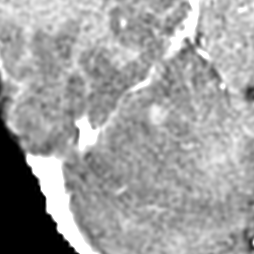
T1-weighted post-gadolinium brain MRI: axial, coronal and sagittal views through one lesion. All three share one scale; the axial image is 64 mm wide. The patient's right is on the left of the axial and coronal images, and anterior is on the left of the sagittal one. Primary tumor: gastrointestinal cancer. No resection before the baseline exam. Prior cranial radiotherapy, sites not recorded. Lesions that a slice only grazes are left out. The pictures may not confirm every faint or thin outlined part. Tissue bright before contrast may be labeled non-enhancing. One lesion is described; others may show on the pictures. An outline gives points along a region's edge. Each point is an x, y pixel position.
Axial: 6 × 6 mm, outline 148,104 163,104 170,111 163,125 146,121.
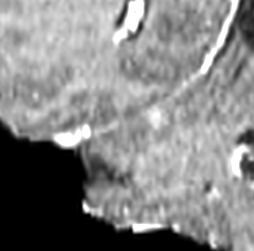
Coronal: 6 × 6 mm, outline 152,110 168,113 168,124 162,130 151,130 147,124 147,114.
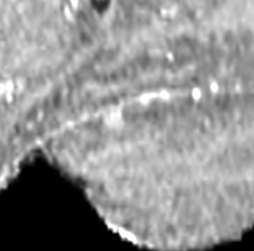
Sagittal: 7 × 5 mm, outline 110,110 119,110 125,116 124,124 118,130 102,129 105,114.
{"lesion": "metastasis near the tentorium on the right", "size": "6 × 6 mm axial, 5 mm high, 0.09 mL"}